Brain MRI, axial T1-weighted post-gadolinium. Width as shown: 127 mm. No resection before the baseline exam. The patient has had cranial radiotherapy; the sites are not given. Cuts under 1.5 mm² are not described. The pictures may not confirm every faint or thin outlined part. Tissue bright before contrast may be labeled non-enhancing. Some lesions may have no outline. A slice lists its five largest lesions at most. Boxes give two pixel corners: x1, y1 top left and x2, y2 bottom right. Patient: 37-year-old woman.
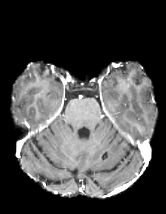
Findings: A lesion, 4 mm, lies in the left cerebellar hemisphere. It is faint on this slice. In the picture: box x1=100 y1=155 x2=103 y2=160.
Impression: Lesion in the left cerebellar hemisphere.